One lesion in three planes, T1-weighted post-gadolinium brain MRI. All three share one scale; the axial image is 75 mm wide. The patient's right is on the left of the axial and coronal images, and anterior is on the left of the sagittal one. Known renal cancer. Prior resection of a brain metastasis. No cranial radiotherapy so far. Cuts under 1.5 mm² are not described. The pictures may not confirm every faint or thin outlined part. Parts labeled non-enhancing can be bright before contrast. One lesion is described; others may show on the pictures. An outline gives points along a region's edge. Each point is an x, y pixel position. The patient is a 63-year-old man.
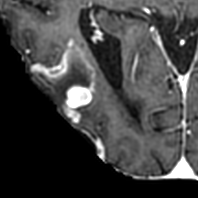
Axial: 32 × 21 mm in three parts, parts at outline 62,57 62,64 55,71 47,70 42,67 42,65 51,66 55,64 and outline 70,40 74,40 78,46 71,48 68,51 64,51 66,44 and outline 84,52 97,66 97,92 91,103 79,108 79,124 76,125 66,116 73,115 71,111 64,106 64,101 67,96 66,90 70,86 86,86 91,81 91,72.
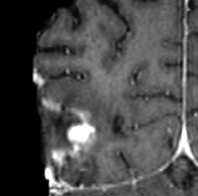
Coronal: 24 × 13 mm in two parts, parts at outline 54,158 65,158 66,161 61,164 56,164 53,161 and outline 76,110 87,110 92,125 97,129 97,141 92,149 79,155 77,151 64,150 68,145 66,129 79,122 75,119.
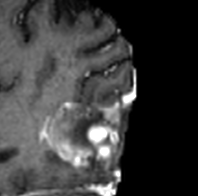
Sagittal: 33 × 27 mm in five parts, largest parts at outline 66,101 77,103 78,109 66,110 63,114 57,115 56,121 50,121 48,123 48,139 47,141 44,140 40,137 40,127 47,117 59,108 61,103 and outline 103,121 110,127 110,137 114,150 109,153 109,158 97,162 95,160 99,153 84,149 90,144 90,142 86,139 86,129 100,125 and outline 114,103 119,103 119,108 115,110 112,119 106,120 105,113 102,110 99,110 98,107 102,106 104,108 110,108.
{"lesion": "enhancing tissue at the cavity margin in the right cerebral hemisphere", "size": "32 mm in the axial plane and 26 mm in height, 2.3 mL"}